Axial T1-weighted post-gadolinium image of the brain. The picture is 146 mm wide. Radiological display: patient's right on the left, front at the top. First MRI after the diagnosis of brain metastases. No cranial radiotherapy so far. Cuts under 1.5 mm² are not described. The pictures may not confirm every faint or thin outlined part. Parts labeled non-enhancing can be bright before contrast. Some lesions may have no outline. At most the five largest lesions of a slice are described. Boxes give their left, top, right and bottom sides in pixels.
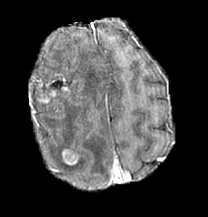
Findings: A resection cavity of 24 × 21 mm lies in the right frontal lobe. Position: parts at box left=32, top=91, right=39, bottom=102 and box left=39, top=74, right=70, bottom=101. Enhancing tissue at the cavity margin, 14 × 5 mm in two parts, lies in the right frontal lobe. In the picture: parts at box left=39, top=98, right=50, bottom=104 and box left=51, top=94, right=57, bottom=97. Enhancing tissue at the cavity margin in the right frontal lobe measures 10 × 4 mm in two parts. In the picture: parts at box left=55, top=73, right=62, bottom=76 and box left=63, top=78, right=66, bottom=82. A metastasis, 14 × 13 mm, lies in the right frontoparietal region. Position: box left=61, top=148, right=81, bottom=166. Enhancement along the surgical cavity in the right frontal lobe measures 2 mm. Position: box left=65, top=89, right=68, bottom=91.
Impression: Enhancing lesion in the right frontoparietal region.